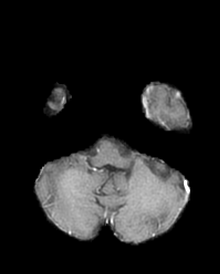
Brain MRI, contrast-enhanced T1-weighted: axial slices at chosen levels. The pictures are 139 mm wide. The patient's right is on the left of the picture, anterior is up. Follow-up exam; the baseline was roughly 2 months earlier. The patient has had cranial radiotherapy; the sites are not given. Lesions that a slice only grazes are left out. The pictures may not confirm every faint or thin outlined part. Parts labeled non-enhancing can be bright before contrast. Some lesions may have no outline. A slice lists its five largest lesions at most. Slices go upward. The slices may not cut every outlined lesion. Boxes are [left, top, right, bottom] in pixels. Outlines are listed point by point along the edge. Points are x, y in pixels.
Slice 1: No metastasis recorded here.
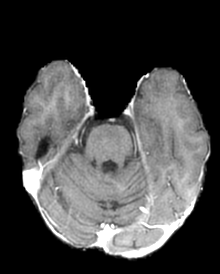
Slice 2: Surgical cavity near the tentorium on the left, 7 × 5 mm.
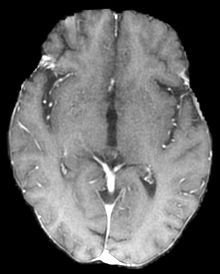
Slice 3: No metastasis is outlined at this level.
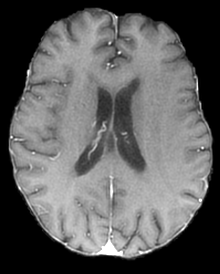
Slice 4: No metastasis is outlined at this level.
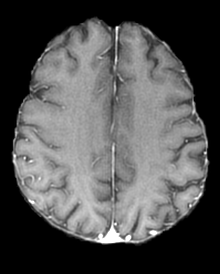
Slice 5: No metastasis is outlined at this level.
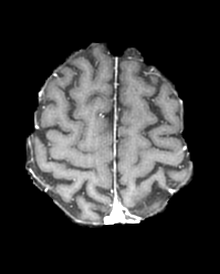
Slice 6: No metastasis is outlined at this level.
- No metastasis is outlined on this exam.
- Surgical cavity near the tentorium on the left, 7 × 5 mm, with no outlined tumor touching it.